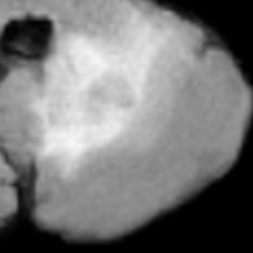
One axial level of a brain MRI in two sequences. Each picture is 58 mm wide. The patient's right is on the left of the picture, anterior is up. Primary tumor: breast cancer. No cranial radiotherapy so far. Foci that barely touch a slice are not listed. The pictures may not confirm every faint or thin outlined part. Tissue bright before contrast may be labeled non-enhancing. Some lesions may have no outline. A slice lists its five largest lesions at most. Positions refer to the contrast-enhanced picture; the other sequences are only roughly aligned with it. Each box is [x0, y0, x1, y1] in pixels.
T2 FLAIR image.
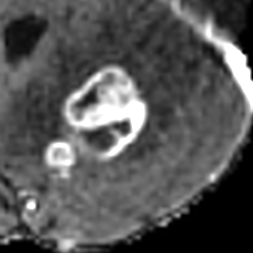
T1-weighted post-gadolinium image.
Findings: A metastasis, 30 × 19 mm, lies in the left cerebellar hemisphere. It is partly non-enhancing. Surrounding edema measures 46 × 32 mm on this slice. Position: box [45, 63, 144, 178].
Impression: Metastasis in the left cerebellar hemisphere.